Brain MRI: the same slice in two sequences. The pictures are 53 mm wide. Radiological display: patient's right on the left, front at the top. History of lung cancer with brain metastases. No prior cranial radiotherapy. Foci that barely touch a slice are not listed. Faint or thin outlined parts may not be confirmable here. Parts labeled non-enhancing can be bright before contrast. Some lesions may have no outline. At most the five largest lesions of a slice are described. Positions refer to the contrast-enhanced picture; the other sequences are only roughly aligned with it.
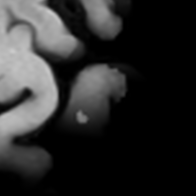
T2 FLAIR image.
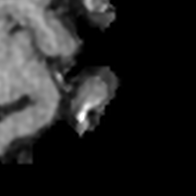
T1-weighted post-gadolinium image.
{"lesion 1": "metastasis at the surface of the left frontoparietal region, 9 × 4 mm"}